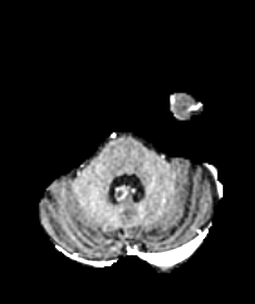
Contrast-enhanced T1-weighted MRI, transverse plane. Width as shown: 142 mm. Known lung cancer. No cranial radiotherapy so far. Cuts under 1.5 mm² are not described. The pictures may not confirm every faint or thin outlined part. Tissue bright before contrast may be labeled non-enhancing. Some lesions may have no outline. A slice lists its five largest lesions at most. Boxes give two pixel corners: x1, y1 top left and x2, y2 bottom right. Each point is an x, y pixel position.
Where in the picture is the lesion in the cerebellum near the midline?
Box x1=114 y1=185 x2=130 y2=201.
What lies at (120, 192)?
An enhancing metastasis, 10 × 8 mm, lies in the cerebellum near the midline. Its center does not enhance.
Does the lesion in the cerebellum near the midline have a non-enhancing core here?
Yes, a non-enhancing core is outlined in it.